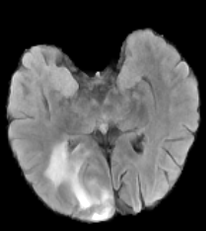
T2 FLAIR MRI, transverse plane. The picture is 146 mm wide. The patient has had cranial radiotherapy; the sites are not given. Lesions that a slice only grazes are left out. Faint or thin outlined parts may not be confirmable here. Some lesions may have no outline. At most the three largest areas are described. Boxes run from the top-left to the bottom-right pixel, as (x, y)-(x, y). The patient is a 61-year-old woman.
Bright signal of 65 × 37 mm, edema or treatment change, lies around a 38 × 22 mm lesion in the right parieto-occipital region. Extent of the bright signal: box (45, 141)-(113, 221).